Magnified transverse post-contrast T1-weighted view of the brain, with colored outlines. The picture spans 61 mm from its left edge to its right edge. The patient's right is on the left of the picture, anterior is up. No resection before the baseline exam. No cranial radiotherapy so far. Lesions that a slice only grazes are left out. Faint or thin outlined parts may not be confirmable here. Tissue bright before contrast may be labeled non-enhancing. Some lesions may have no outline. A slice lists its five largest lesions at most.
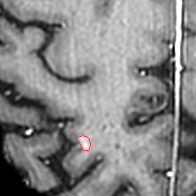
Red: tumor.
In the right parietal lobe there is an enhancing nodule, 5 × 3 mm.